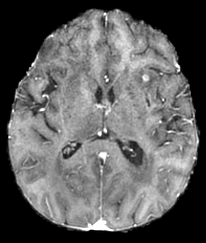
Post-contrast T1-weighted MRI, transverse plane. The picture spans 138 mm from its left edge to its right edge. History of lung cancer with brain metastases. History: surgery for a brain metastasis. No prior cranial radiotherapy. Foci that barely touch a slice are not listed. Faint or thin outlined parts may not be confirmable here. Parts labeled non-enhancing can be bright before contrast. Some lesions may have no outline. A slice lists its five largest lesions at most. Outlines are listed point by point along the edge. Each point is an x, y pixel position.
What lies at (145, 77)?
In the left subinsular region there is an enhancing lesion, 6 × 5 mm.
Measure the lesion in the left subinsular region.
About 6 × 5 mm.